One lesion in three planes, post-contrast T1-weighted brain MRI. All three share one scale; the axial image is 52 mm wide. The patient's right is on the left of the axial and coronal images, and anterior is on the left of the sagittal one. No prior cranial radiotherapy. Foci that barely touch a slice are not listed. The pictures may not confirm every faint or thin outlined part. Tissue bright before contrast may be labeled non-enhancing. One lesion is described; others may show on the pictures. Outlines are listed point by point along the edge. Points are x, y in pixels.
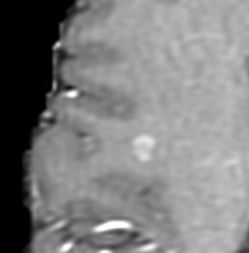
Axial: 7 × 6 mm, faint, outline 143,133 156,137 157,149 152,160 139,164 130,138.
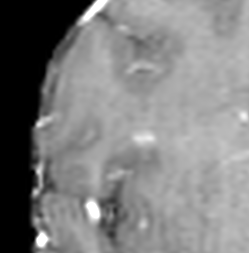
Coronal: 6 × 4 mm, outline 135,130 155,130 157,145 150,149 135,147 131,140.
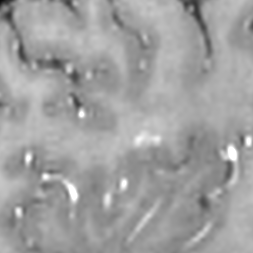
Sagittal: 6 × 4 mm, outline 142,130 152,130 156,136 162,137 163,146 147,149 135,147 133,139.
{"lesion": "enhancing lesion in the right frontoparietal region", "size": "7 × 6 mm axial, 4 mm high, 0.06 mL"}